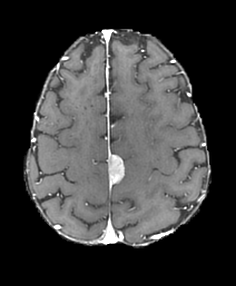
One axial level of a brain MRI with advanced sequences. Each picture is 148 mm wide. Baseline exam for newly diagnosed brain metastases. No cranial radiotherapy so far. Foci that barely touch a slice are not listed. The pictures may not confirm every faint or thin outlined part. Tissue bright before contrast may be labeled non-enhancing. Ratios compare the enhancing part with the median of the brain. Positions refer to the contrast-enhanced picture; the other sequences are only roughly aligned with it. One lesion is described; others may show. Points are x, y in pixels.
Contrast-enhanced T1-weighted image.
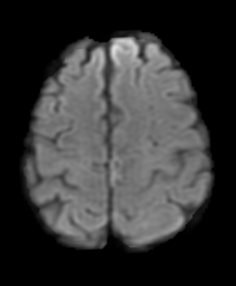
Diffusion-weighted image.
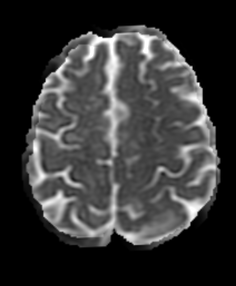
ADC map.
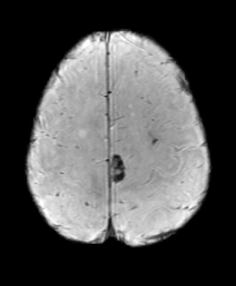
Susceptibility-weighted image.
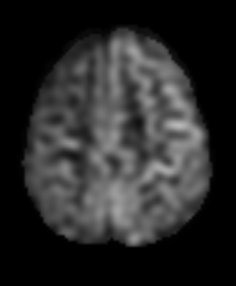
ASL perfusion image.
A metastasis in the left frontoparietal region measures 18 × 12 mm. Location in the picture: (116, 167). The ADC of the enhancing part is about 1.1 times that of brain. The ASL signal of the enhancing part is about 1.0 times that of brain.